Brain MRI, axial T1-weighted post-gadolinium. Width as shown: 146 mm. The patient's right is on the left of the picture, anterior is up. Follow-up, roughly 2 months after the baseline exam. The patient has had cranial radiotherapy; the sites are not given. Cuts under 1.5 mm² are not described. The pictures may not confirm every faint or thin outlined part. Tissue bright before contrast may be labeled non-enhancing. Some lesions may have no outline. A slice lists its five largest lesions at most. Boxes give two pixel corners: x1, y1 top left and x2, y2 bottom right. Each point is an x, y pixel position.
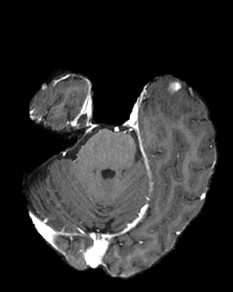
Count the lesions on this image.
One: 10 × 8 mm in the left temporal lobe.
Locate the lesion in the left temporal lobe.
Box x1=168 y1=81 x2=182 y2=94.
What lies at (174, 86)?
A metastatic lesion, 10 × 8 mm, lies in the left temporal lobe.